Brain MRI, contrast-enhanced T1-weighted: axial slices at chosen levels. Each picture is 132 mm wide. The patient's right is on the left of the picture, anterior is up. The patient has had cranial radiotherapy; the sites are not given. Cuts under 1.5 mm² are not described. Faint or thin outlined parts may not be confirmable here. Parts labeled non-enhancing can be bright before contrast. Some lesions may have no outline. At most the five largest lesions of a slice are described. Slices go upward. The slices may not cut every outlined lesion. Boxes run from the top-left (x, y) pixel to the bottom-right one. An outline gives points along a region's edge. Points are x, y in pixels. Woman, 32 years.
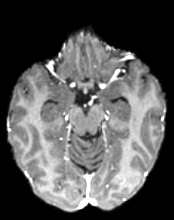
Slice 1: Lesion near the tentorium on the left, 9 × 9 mm, (121, 179).
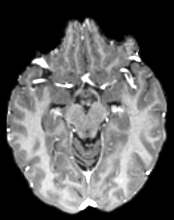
Slice 2: Metastasis at the surface of the right temporal lobe, 7 × 6 mm, (9, 137); enhancing metastasis near the tentorium on the left, 8 × 7 mm, (120, 179).
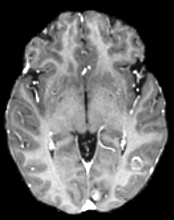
Slice 3: Enhancing lesion in the left occipital lobe, 10 × 8 mm, (97, 195); metastasis in the left cerebral hemisphere, 12 × 11 mm, (136, 164).
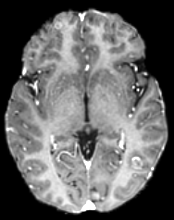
Slice 4: Enhancing metastasis in the right frontal lobe, 8 × 7 mm, (58, 25); metastasis in the left occipital lobe, 6 × 5 mm, (95, 194); metastasis in the left cerebral hemisphere, 11 × 10 mm, (137, 163).
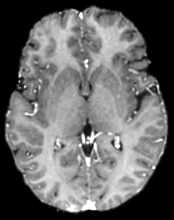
Slice 5: Enhancing nodule in the right occipital lobe, 6 × 4 mm, (72, 207).
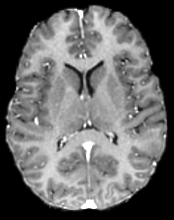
Slice 6: Poorly enhancing lesion in the right deep gray matter, 4 mm, (56, 104).
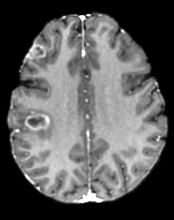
Slice 7: Enhancing nodule in the right frontal region, 2 mm, (13, 96); enhancing mass in the right frontoparietal region, 20 × 13 mm, (36, 122); metastatic lesion in the right frontal lobe, 15 × 13 mm, (38, 51).
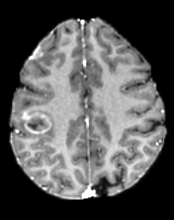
Slice 8: Enhancing metastasis in the right frontoparietal region, 25 × 18 mm, (37, 123); metastasis in the right frontal lobe, 10 × 7 mm, (38, 53).
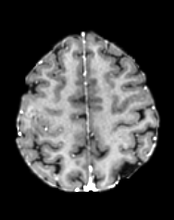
Slice 9: Enhancing lesion in the right frontoparietal region, 10 × 7 mm, (29, 114); enhancing metastasis in the right parietal lobe, 4 mm, (56, 177); enhancing nodule in the left parietal lobe, 4 mm, (125, 145).
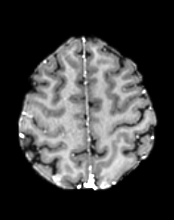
Slice 10: Enhancing metastasis in the right frontoparietal region, 6 × 5 mm, (29, 114); metastasis in the right parietal lobe, 8 × 7 mm, (57, 177); lesion in the right frontoparietal region, 2 mm, (68, 133).
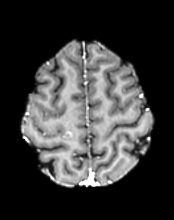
Slice 11: Lesion in the right parietal lobe, 2 mm, (58, 179); lesion in the right frontoparietal region, 10 × 8 mm, (68, 135).
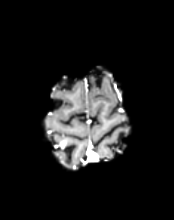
Slice 12: Enhancing lesion in the right frontoparietal region, 8 × 7 mm, (63, 143).
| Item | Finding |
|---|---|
| Metastases on these slices | 14 |
| Largest by volume | 25 × 18 mm in the right frontoparietal region |